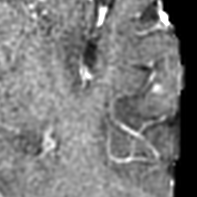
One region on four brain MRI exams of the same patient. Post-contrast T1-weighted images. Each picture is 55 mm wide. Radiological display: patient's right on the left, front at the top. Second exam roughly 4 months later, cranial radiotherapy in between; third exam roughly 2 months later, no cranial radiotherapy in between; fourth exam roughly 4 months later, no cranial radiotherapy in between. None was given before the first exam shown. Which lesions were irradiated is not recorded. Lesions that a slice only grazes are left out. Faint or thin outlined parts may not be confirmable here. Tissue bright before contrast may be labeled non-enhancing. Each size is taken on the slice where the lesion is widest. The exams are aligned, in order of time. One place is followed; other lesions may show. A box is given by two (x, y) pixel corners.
First exam: 4 mm, 0.02 mL, box (150, 82)-(163, 95).
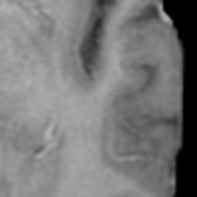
Second exam: no lesion outlined at this place.
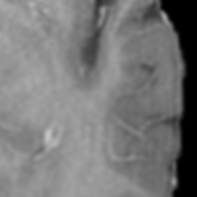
Third exam: no lesion outlined at this place.
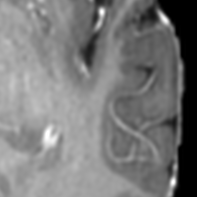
Fourth exam: no lesion outlined at this place.
- Target: a lesion in the left temporal lobe.
- On the second exam, it is no longer outlined (previously 4 mm).
- On the third exam, it still has no outline.
- On the fourth exam, it still has no outline.